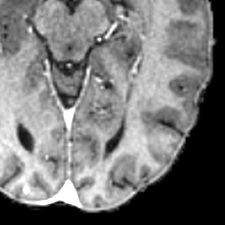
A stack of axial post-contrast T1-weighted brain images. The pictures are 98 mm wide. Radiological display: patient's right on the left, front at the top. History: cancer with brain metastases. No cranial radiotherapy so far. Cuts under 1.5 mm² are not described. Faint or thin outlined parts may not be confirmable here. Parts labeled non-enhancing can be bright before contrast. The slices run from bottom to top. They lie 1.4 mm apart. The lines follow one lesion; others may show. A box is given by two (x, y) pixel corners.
Slice 1: the lesion has no outline here.
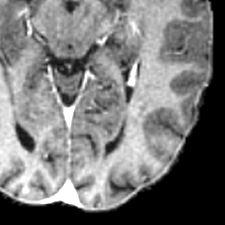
Slice 2: 10 × 10 mm, faint, box (133, 101)-(154, 123).
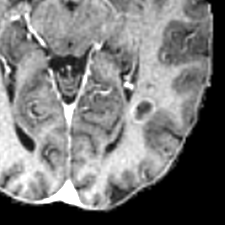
Slice 3: 14 × 12 mm, with a non-enhancing core, box (129, 97)-(159, 125).
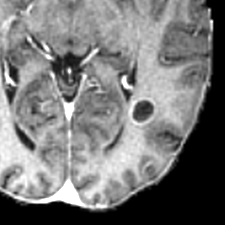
Slice 4: 15 × 12 mm, with a non-enhancing core, box (128, 97)-(159, 125).
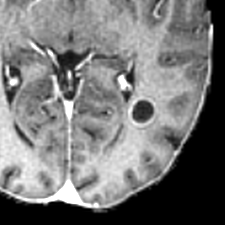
Slice 5: 14 × 14 mm, with a non-enhancing core, box (128, 96)-(159, 128).
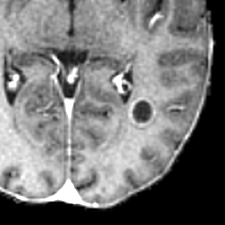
Slice 6: 14 × 14 mm, with a non-enhancing core, box (128, 97)-(159, 128).
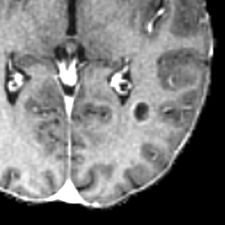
Slice 7: 13 × 13 mm, with a non-enhancing core, box (128, 97)-(155, 125).
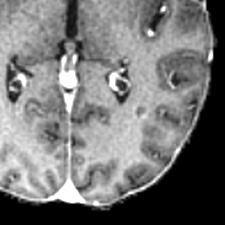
Slice 8: 10 × 9 mm, faint, box (133, 102)-(151, 123).
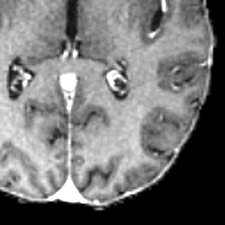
Slice 9: 5 × 4 mm, faint, box (137, 107)-(145, 118).
The images show a ring-enhancing metastasis in the left cerebral hemisphere. It measures 15 × 12 mm in the axial plane and 11 mm in total height, with a volume of 1.0 mL. About 35% of the lesion does not enhance.